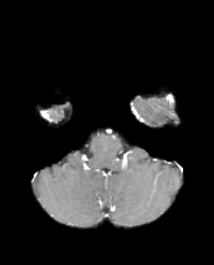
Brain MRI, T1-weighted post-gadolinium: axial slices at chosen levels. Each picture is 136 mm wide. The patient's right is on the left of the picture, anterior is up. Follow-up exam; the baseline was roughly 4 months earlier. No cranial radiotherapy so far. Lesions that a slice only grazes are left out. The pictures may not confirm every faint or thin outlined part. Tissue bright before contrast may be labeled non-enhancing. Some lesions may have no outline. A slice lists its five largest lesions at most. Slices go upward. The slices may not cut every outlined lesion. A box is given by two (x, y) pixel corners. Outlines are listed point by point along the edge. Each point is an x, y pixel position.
Slice 1: No metastasis is outlined at this level.
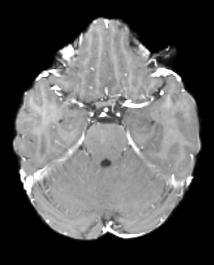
Slice 2: No lesion marked on this slice.
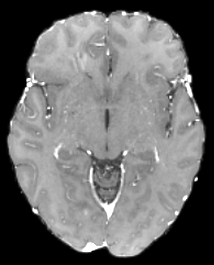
Slice 3: Faint lesion near the tentorium on the right, 5 mm, box (82, 209)-(89, 215).
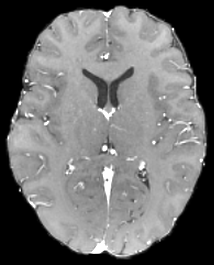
Slice 4: Enhancing lesion in the left occipital lobe, 5 mm, box (146, 238)-(152, 244).
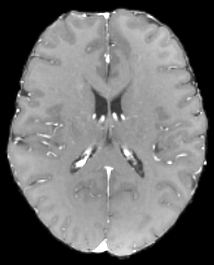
Slice 5: No metastasis is outlined at this level.
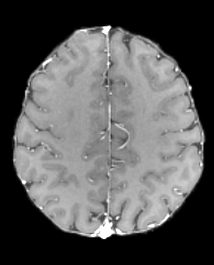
Slice 6: Poorly enhancing lesion in the right parietal lobe, 6 × 4 mm, box (43, 144)-(48, 152).
Findings: Three metastases are outlined on this exam, with a total volume of 0.09 mL. The largest by volume, 6 × 4 mm, is in the right parietal lobe.
Impression: Multiple brain metastases.